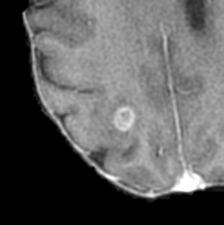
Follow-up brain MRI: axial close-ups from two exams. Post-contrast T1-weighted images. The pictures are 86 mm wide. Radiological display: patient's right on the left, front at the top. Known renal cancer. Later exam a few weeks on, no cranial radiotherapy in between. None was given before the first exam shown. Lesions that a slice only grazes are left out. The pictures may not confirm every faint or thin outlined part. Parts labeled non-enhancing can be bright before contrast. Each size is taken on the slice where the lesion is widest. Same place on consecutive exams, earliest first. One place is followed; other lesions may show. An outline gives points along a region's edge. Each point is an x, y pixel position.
First exam: 11 × 10 mm, 0.50 mL, outline (123, 105) (129, 106) (137, 116) (129, 131) (118, 131) (111, 122) (113, 112).
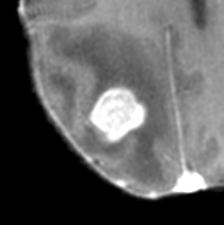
Second exam: 26 × 21 mm, 5.5 mL, outline (119, 84) (146, 108) (146, 122) (126, 142) (104, 147) (85, 121) (100, 94).
- A metastasis in the right frontoparietal region is followed.
- On the second exam, it increased from 11 to 26 mm (volume 0.50 to 5.5 mL).